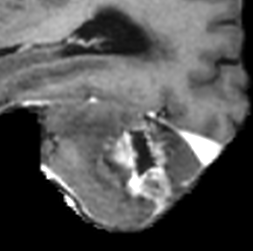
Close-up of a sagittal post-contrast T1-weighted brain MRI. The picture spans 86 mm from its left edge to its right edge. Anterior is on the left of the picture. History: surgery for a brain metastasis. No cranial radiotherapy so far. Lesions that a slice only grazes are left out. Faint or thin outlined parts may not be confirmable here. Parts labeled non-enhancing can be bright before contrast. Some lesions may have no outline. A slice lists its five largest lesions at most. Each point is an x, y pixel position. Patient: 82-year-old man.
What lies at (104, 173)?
In the right cerebellar hemisphere there is enhancement along the surgical cavity, 26 × 11 mm in four parts.